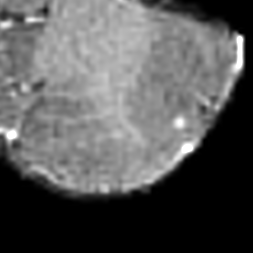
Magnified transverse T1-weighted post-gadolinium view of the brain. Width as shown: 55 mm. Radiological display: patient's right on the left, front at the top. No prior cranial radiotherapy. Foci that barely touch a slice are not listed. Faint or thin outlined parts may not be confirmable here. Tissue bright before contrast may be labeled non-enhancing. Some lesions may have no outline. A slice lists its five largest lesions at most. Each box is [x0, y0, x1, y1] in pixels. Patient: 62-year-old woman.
There is a metastasis in the left cerebellar hemisphere, measuring 3 mm. Location in the picture: box [173, 115, 187, 129].